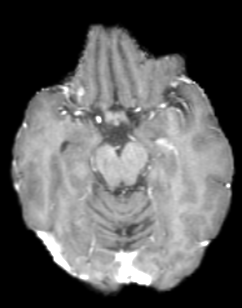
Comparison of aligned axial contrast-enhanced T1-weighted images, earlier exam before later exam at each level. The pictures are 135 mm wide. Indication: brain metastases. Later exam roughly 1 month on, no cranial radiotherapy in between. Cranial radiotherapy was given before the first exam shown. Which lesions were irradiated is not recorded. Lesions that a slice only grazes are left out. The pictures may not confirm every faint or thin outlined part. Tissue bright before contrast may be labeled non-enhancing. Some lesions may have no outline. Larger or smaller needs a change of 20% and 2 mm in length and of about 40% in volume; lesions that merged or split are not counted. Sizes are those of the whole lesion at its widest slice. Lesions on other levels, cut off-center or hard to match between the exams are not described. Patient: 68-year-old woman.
Level 1, earlier: lesion in the right frontal lobe, 6 mm.
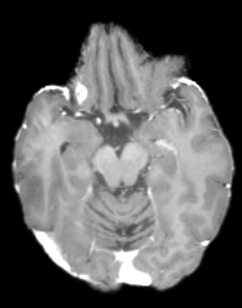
Level 1, later: the lesion in the right frontal lobe increased from 6 to 10 mm (volume 0.06 to 0.19 mL).
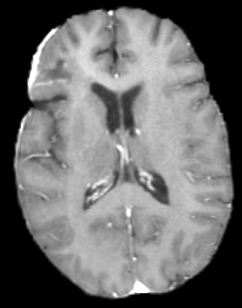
Level 2, earlier: enhancement along the surgical cavity in the right frontal lobe, 19 mm, faint.
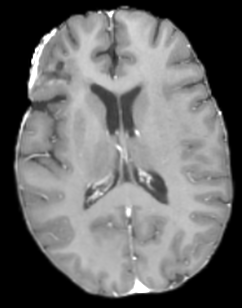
Level 2, later: the enhancement along the surgical cavity in the right frontal lobe has a volume of 0.43 mL, previously 0.40 mL.
Among the lesions described: one larger.